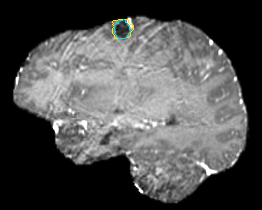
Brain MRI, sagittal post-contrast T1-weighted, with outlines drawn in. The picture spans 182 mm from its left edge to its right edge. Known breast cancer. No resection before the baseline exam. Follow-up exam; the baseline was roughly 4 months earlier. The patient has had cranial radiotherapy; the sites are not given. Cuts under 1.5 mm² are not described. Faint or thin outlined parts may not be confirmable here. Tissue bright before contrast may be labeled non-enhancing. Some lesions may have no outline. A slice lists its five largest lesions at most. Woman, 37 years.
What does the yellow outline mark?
A largely non-enhancing lesion, 15 × 15 mm, lies in the right frontal lobe. It is ring-enhancing.
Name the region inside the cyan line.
The non-enhancing core, 13 × 11 mm.